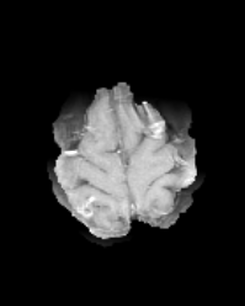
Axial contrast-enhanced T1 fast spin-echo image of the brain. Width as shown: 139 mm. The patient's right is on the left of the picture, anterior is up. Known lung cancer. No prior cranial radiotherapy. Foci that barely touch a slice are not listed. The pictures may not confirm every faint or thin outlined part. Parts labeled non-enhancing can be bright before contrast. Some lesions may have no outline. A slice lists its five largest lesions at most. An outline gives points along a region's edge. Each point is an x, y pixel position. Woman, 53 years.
- In the right parietal lobe there is a faint lesion, 15 × 14 mm. In the picture: outline 88,198 91,198 91,201 99,210 96,212 94,217 89,218 86,223 82,223 77,214 74,213 74,207 85,204.